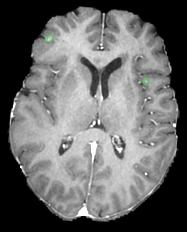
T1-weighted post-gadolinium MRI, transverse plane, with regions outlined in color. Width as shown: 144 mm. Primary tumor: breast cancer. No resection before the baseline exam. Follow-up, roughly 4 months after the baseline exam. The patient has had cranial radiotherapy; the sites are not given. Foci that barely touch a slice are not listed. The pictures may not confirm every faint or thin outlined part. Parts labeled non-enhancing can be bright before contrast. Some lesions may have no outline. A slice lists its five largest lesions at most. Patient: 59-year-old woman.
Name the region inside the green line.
An enhancing nodule, 6 × 4 mm, lies in the right frontal lobe. A metastasis, 4 mm, lies in the left fronto-insular region.